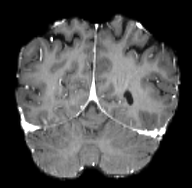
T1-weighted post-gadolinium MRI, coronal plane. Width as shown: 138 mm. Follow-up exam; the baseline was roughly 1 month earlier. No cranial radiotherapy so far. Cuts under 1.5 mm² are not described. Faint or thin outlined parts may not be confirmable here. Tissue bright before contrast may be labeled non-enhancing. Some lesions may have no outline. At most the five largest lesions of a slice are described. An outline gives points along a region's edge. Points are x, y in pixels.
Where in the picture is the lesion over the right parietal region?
Outline (65, 18) (66, 19) (65, 22) (52, 29) (52, 25).
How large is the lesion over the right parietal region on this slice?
About 12 mm long and up to 3 mm thick.